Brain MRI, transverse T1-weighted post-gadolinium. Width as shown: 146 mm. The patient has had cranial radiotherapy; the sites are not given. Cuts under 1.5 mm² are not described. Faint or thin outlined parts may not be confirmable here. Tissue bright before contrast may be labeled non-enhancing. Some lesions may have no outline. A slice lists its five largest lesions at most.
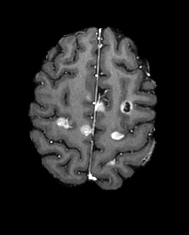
Findings: This slice shows seven metastases. A metastatic lesion in the right frontal lobe measures 12 × 8 mm. An enhancing lesion in the right frontal lobe measures 10 × 10 mm. An enhancing nodule, 10 × 8 mm, lies in the left frontal lobe. An enhancing metastasis, 11 × 7 mm, lies in the left frontal lobe. In the left frontal lobe there is a metastasis, 12 × 11 mm. It enhances as a rim around a non-enhancing center.
Impression: Multiple brain metastases.